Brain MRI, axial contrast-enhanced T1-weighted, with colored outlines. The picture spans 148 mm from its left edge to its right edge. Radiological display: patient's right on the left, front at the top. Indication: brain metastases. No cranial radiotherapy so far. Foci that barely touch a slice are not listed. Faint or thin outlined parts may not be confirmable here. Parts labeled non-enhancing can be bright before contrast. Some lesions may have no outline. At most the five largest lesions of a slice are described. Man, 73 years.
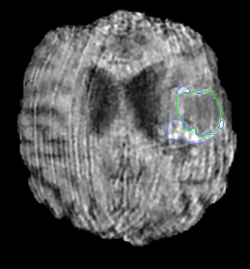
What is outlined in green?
There is a surgical cavity in the left frontal lobe, 31 × 28 mm on this slice.
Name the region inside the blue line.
In the left frontal lobe there is enhancing tissue at the cavity margin, 35 × 33 mm in four parts.